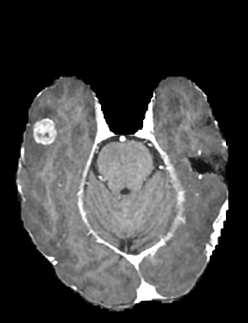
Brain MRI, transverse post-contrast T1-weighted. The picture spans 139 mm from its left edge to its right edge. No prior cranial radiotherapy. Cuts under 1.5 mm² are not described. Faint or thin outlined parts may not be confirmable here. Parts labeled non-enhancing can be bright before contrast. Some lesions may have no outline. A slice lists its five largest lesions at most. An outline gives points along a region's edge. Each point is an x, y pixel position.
Two lesions are outlined on this slice. There is an enhancing lesion in the right temporal lobe, measuring 16 × 15 mm. A non-enhancing core lies within it. Position: outline 41,118 51,118 55,121 59,133 50,146 37,144 33,138 33,125. In the left cerebral hemisphere there is a faint lesion, 6 × 4 mm. In the picture: outline 152,255 155,255 157,259 156,265 150,264 150,258.